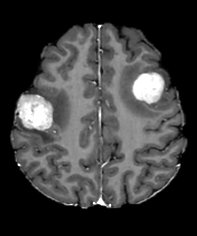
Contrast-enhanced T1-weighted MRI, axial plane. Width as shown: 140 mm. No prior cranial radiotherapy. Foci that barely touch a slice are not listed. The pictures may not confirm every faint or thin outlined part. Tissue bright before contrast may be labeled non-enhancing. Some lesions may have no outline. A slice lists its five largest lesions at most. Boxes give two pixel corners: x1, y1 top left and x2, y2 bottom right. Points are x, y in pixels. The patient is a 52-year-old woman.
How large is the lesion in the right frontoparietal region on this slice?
About 32 × 26 mm.
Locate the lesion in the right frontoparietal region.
Box x1=17 y1=94 x2=54 y2=131.